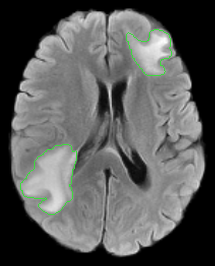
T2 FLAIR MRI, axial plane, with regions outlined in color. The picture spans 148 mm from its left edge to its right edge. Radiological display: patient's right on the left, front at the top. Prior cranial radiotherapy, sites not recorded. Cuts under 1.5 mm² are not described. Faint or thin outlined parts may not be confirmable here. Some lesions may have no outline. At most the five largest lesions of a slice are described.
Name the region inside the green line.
Edema, covering 17.5 cm² of this slice.